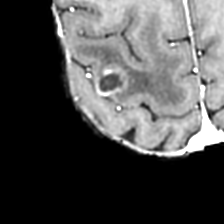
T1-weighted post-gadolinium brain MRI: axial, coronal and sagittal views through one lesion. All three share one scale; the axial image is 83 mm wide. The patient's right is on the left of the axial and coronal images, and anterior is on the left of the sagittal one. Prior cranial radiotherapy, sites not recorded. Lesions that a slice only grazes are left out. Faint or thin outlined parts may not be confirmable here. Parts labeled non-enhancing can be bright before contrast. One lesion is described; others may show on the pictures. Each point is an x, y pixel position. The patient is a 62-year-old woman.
Axial: 15 × 14 mm, faint, (111, 83).
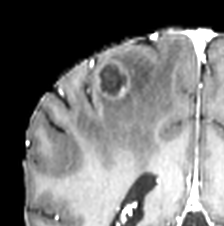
Coronal: 16 × 16 mm, (111, 78).
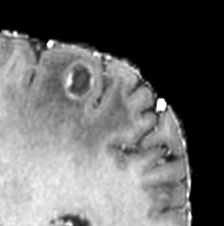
Sagittal: 16 × 13 mm, (80, 79).
Findings: The images show a ring-enhancing lesion in the right frontoparietal region. It measures 15 × 14 mm in the axial plane and 15 mm in total height, with a volume of 1.5 mL. About 37% of the lesion does not enhance.